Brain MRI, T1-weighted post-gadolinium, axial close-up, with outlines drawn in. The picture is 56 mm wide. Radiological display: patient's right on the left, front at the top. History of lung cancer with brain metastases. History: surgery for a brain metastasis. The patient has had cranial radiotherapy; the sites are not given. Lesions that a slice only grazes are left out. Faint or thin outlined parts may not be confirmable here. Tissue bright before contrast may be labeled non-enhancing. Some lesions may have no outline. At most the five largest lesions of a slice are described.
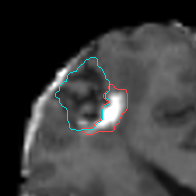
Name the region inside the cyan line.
A resection cavity of 22 × 15 mm lies in the right frontal lobe.
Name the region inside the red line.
Enhancing tissue at the cavity margin in the right frontal lobe measures 17 mm long and up to 6 mm thick.